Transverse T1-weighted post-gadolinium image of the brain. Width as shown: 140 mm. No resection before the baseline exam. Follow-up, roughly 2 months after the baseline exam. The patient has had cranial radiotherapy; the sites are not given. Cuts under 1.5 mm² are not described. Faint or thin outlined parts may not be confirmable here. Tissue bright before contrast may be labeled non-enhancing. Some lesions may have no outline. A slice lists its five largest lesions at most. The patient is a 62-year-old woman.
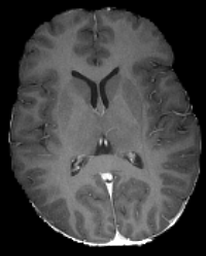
{"lesions on this slice": 2, "lesion 1": "sheet-like enhancing lesion on the right, 42 mm from end to end in two parts", "lesion 2": "thin, surface-based enhancing metastasis over the left parieto-occipital region, 45 mm long and up to 4 mm thick"}